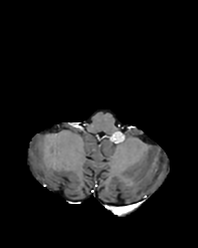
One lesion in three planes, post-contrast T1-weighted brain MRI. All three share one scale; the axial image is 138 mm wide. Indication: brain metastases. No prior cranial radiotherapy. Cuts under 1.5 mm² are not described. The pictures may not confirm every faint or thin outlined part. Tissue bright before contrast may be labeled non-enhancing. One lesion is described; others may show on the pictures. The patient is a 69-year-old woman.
Axial: 12 × 10 mm.
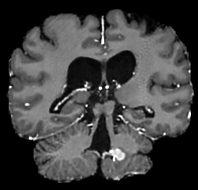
Coronal: 12 × 9 mm.
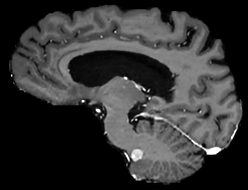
Sagittal: 10 × 9 mm.
The images show an enhancing metastasis in the left posterior fossa. Overall size: 12 × 10 mm axially, 10 mm craniocaudally; volume 0.39 mL.